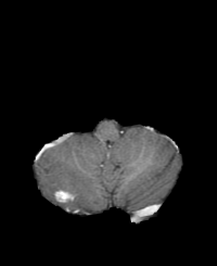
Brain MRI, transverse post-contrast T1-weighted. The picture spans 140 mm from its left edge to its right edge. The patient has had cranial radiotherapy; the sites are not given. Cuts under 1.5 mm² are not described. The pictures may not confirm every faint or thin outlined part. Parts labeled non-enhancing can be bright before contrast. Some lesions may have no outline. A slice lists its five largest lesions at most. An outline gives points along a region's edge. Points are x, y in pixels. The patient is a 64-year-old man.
In the right cerebellar hemisphere there is an enhancing metastasis, 14 × 8 mm. Location in the picture: outline 58,190 69,192 73,194 75,199 67,203 57,202 53,194.